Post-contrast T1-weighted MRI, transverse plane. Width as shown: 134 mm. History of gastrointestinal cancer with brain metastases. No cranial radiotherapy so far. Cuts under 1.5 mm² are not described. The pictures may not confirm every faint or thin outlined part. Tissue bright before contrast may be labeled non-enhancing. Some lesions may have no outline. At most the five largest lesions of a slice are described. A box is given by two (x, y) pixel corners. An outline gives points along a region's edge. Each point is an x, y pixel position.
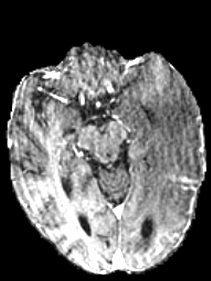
There is a surgical cavity in the left temporal lobe, 18 × 12 mm on this slice. Position: outline (178, 170) (184, 170) (194, 174) (196, 178) (200, 181) (202, 187) (197, 188) (195, 186) (194, 189) (190, 188) (181, 189) (177, 185) (177, 182) (180, 179) (180, 177) (184, 175) (178, 173). Enhancing tissue at the cavity margin in the left temporal lobe measures 10 × 6 mm in two parts. Location in the picture: parts at outline (174, 173) (177, 174) (177, 176) (180, 178) (180, 181) (173, 182) (170, 180) (170, 174) and outline (181, 174) (184, 174) (184, 176) (181, 177). There is enhancing tissue at the cavity margin in the left temporal lobe, measuring 5 mm. Location in the picture: box (183, 187)-(190, 191).